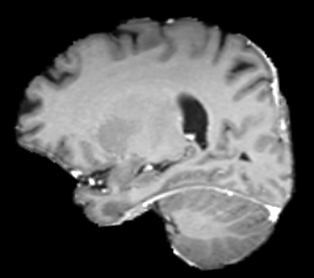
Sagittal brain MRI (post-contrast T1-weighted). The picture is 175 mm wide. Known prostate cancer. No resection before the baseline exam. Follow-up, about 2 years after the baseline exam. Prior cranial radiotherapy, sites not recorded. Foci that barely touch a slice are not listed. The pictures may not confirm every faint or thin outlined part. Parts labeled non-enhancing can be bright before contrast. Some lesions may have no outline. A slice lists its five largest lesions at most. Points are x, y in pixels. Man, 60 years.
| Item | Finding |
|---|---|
| Lesion 1 | thin, surface-based enhancing metastasis over the right cerebral hemisphere, 125 mm from end to end in three parts; parts at (139, 209) and (261, 51) and (280, 103) |
| Lesion 2 | plaque-like enhancing deposit over the right frontoparietal region, 4 mm, faint; (185, 18) |